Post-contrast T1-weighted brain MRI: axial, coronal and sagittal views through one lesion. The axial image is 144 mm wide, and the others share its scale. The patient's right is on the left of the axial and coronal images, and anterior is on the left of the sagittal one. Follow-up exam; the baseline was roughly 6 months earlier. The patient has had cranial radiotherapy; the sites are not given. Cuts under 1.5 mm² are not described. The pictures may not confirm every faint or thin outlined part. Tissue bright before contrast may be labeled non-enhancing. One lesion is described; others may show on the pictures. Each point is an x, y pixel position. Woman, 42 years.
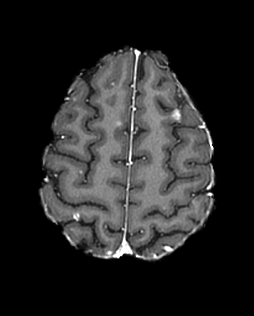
Axial: 7 × 6 mm, (176, 115).
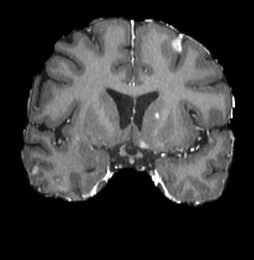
Coronal: 9 × 6 mm, (176, 44).
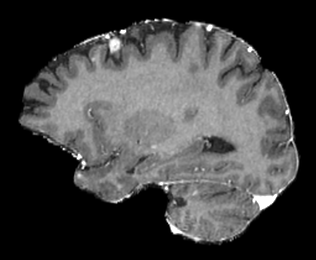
Sagittal: 9 × 7 mm, (115, 43).
{"lesion": "enhancing nodule in the left frontal lobe", "size": "7 × 6 mm axial, 9 mm high, 0.18 mL"}